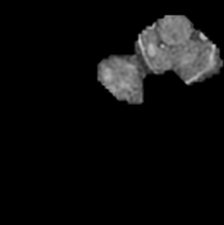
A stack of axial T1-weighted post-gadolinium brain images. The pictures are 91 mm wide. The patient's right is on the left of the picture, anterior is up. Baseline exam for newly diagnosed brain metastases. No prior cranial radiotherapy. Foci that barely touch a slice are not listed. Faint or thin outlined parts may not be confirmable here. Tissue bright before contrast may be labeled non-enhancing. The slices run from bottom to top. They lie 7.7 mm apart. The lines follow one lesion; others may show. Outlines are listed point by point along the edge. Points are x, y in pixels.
Slice 1: the lesion has no outline here.
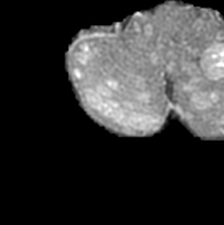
Slice 2: 45 × 24 mm in five parts, largest parts at outline 85,44 89,45 89,51 92,53 92,57 84,65 78,61 78,55 83,51 81,46 and outline 107,80 118,81 118,90 112,91 111,98 122,108 125,106 124,103 132,103 137,105 135,109 137,112 144,113 146,110 154,118 160,117 159,123 154,124 149,130 124,127 91,108 85,98 85,90 95,89 98,84 105,85 and outline 138,75 142,79 141,82 145,84 144,87 137,87 135,83.
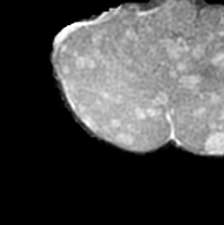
Slice 3: 46 × 39 mm in nine parts, faint, largest parts at outline 80,104 86,108 84,113 92,118 98,116 103,120 119,120 123,126 133,122 136,108 144,110 152,108 160,114 153,118 152,123 142,125 132,132 130,135 134,141 125,144 117,139 118,133 112,127 107,132 102,124 99,124 96,131 88,127 82,121 84,116 78,110 and outline 102,87 108,92 111,90 114,95 121,95 121,103 118,105 104,105 105,111 96,107 94,101 101,98 99,93 and outline 162,92 168,96 168,101 166,104 159,105 156,98.
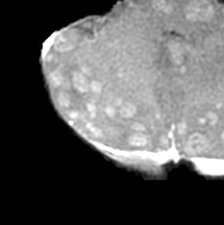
Slice 4: 61 × 33 mm in 13 parts, faint, largest parts at outline 61,31 67,42 73,46 70,51 62,53 56,51 53,44 55,35 and outline 84,64 90,69 87,81 102,83 97,105 105,101 104,95 109,92 120,97 123,104 128,102 136,107 132,118 123,118 119,106 113,118 101,118 98,113 93,121 105,139 89,137 88,131 79,130 82,123 79,120 73,123 70,118 73,111 86,111 85,104 94,95 90,91 80,93 73,86 73,73 81,71 and outline 134,123 141,123 146,128 143,133 148,135 152,144 148,151 128,143 128,138 137,131 132,128.
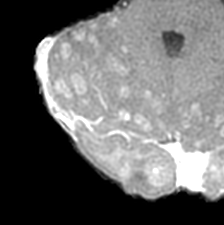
Slice 5: 57 × 28 mm in eight parts, faint, largest parts at outline 73,72 82,75 87,82 86,94 90,101 89,106 84,108 77,104 82,98 81,96 75,93 74,98 67,102 63,96 54,92 54,82 58,77 67,79 and outline 122,108 125,108 133,117 137,113 144,115 153,124 161,120 171,135 166,136 163,132 160,132 159,128 156,126 155,126 150,132 143,132 133,122 132,118 129,122 121,122 116,127 110,125 109,121 116,118 114,113 118,112 and outline 146,89 161,101 162,109 160,115 146,101 144,97.
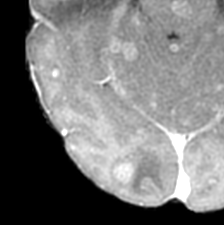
Slice 6: 8 × 3 mm, faint, outline 154,92 158,95 158,109 156,111 153,111 151,108 151,104 154,100 152,98.
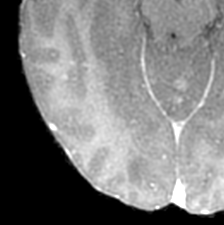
Slice 7: the lesion has no outline here.
There is an enhancing mass in the right cerebellar hemisphere. Overall size: 61 × 33 mm axially, 40 mm craniocaudally; volume 11 mL.